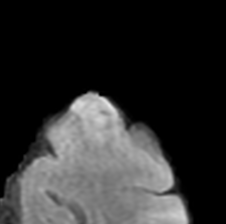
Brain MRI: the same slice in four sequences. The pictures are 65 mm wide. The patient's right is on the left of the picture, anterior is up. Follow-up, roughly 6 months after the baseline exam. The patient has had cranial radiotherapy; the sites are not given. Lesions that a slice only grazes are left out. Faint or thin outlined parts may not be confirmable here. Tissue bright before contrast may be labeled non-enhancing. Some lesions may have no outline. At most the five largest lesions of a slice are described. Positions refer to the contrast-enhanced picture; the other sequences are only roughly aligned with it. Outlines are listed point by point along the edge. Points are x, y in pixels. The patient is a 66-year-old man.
FLAIR image.
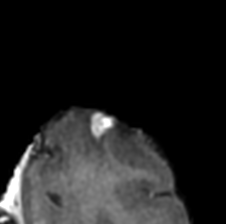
Post-contrast T1-weighted image.
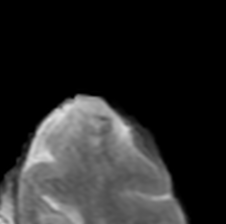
T2-weighted image.
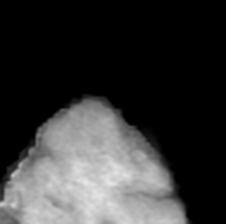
Unenhanced T1-weighted image.
Findings: An enhancing nodule, 9 × 8 mm, lies in the left temporal lobe. In the picture: outline 91,109 119,119 100,142 88,130.
Impression: Enhancing lesion in the left temporal lobe.